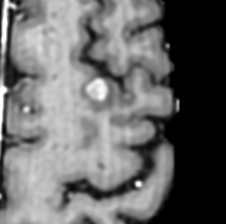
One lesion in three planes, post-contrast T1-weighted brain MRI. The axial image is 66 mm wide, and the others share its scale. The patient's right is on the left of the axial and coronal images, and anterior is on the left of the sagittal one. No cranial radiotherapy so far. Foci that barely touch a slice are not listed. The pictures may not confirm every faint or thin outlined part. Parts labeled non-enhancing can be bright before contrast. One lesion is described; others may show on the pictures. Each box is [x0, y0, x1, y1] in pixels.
Axial: 7 × 7 mm, box [86, 78, 107, 102].
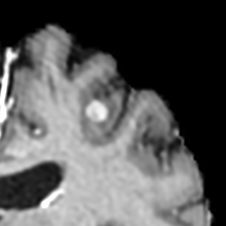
Coronal: 8 × 7 mm, box [86, 100, 107, 122].
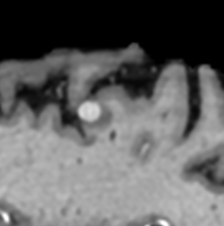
Sagittal: 8 × 6 mm, box [78, 102, 103, 122].
- There is an enhancing lesion in the left frontal lobe.
- It measures 7 × 7 mm in the axial plane and 6 mm in total height, with a volume of 0.17 mL.